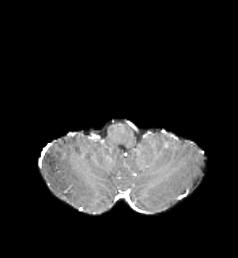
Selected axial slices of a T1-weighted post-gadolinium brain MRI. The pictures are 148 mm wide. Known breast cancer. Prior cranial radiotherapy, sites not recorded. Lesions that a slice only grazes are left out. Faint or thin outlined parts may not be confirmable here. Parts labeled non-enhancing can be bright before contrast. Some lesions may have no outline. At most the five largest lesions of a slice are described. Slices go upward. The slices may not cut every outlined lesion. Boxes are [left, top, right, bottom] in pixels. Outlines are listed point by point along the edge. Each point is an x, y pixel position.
Slice 1: Metastasis in the left cerebellar hemisphere, 5 mm, (166, 145).
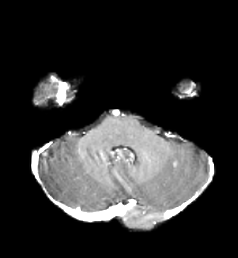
Slice 2: Enhancing metastasis in the left cerebellar hemisphere, 5 mm, (175, 163).
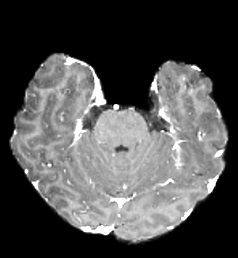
Slice 3: Faint lesion near the tentorium on the left, 2 mm, (195, 171).
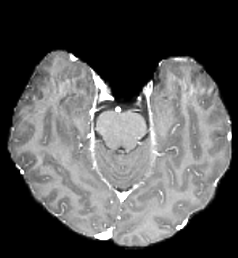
Slice 4: No lesion marked on this slice.
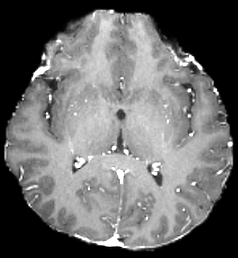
Slice 5: Metastasis in the left insular region, 5 × 3 mm, (177, 83).
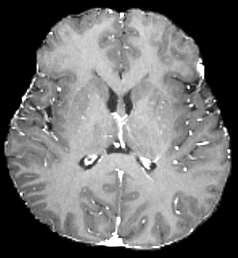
Slice 6: No lesion marked on this slice.
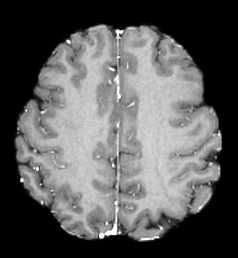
Slice 7: No lesion marked on this slice.
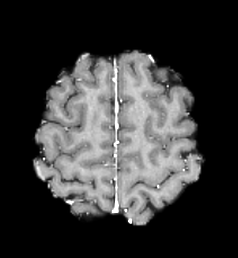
Slice 8: No metastasis recorded here.
Findings: Four metastases are outlined on this exam, with a total volume of 0.10 mL. The largest by volume, 5 mm, is in the left cerebellar hemisphere.
Impression: Multiple brain metastases.